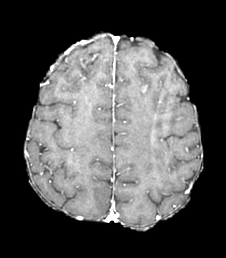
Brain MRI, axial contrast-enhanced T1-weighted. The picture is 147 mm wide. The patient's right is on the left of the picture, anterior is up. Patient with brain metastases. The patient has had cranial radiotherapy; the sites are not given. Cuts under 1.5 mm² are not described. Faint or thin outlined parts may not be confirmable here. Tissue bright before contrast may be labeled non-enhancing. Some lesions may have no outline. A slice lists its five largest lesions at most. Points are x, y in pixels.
- Postoperative cavity in the right frontal lobe, 8 × 3 mm. Position: parts at (83, 70) and (91, 55) and (96, 58).
- In the right frontal lobe there is enhancing tissue at the cavity margin, 20 × 10 mm in five parts. Position: largest parts at (78, 72) and (81, 59) and (95, 55).
- A faint lesion, 7 × 5 mm, lies in the left frontal lobe. In the picture: (144, 89).